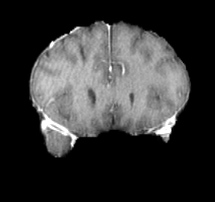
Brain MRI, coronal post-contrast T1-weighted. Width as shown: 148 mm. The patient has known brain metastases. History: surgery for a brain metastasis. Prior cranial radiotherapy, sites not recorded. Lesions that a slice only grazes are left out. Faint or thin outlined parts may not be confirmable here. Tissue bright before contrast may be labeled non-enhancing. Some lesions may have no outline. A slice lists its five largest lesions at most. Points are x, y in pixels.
Postoperative cavity in the right frontal lobe, 11 × 4 mm. Position: parts at (75, 47) and (81, 48). In the right frontal lobe there is enhancement along the surgical cavity, 12 × 2 mm in two parts. Its enhancement is faint at this level. In the picture: parts at (73, 49) and (83, 39).